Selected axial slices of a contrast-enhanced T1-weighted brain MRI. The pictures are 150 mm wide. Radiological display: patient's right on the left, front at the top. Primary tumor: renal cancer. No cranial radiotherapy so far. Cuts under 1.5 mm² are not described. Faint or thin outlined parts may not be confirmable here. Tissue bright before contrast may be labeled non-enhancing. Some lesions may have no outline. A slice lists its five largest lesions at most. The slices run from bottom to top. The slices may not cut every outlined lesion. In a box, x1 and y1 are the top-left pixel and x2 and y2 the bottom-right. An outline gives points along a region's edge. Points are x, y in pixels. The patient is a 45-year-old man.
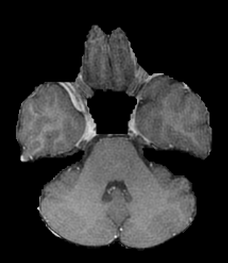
Slice 1: No metastasis is outlined at this level.
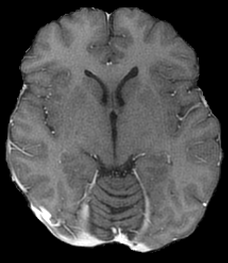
Slice 2: No metastasis is outlined at this level.
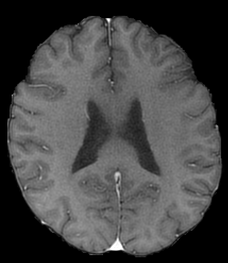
Slice 3: No lesion marked on this slice.
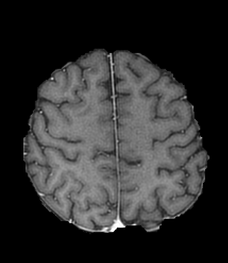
Slice 4: No lesion marked on this slice.
{"metastases": "none outlined"}